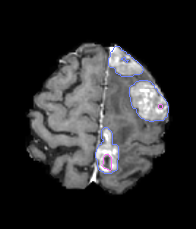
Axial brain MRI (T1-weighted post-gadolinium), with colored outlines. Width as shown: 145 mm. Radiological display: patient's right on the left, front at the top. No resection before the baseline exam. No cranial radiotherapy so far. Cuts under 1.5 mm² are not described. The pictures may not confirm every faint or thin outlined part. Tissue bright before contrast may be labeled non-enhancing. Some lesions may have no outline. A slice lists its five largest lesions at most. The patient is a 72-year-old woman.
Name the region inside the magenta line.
The non-enhancing core, 12 × 8 mm.
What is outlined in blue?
There is a metastasis in the left frontoparietal region, measuring 34 × 18 mm. A non-enhancing core lies within it. In the left frontal lobe there is an enhancing mass, 28 × 17 mm. An enhancing metastasis in the left frontal lobe measures 35 × 25 mm. A small part of it does not enhance.